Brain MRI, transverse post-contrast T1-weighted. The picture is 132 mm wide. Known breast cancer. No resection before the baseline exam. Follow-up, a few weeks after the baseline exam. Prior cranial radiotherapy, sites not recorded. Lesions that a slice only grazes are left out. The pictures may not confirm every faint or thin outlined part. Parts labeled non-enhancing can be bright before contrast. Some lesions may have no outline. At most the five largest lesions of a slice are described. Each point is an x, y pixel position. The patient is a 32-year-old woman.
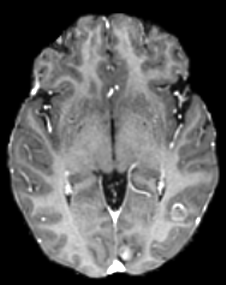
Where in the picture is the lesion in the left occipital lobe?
(127, 254).
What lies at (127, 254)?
In the left occipital lobe there is an enhancing lesion, 10 × 8 mm.